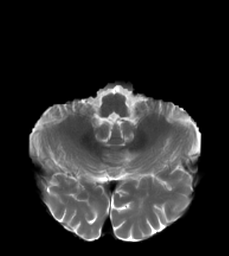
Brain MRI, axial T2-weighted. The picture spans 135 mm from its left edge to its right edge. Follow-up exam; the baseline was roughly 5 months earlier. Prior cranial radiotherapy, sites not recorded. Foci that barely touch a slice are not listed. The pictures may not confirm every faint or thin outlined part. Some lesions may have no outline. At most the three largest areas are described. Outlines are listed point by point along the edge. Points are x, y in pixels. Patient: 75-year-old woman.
Findings: An area of bright signal 12 × 9 mm across, edema or treatment change, touches no outlined lesion on this slice. Extent of the bright signal: outline 125,150 137,151 140,154 133,163 122,164 121,156.